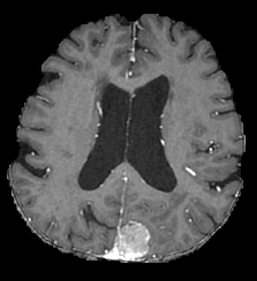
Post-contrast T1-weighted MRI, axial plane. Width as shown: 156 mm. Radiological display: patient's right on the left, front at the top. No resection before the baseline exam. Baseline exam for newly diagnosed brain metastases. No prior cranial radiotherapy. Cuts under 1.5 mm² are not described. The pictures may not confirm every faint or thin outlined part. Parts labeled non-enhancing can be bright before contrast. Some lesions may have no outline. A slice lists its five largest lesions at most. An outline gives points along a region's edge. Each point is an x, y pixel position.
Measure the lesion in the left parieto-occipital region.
About 26 × 22 mm.
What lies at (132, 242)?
An enhancing mass in the left parieto-occipital region measures 26 × 22 mm.